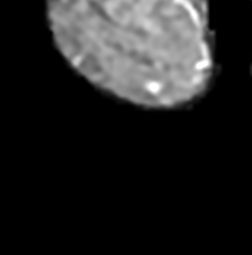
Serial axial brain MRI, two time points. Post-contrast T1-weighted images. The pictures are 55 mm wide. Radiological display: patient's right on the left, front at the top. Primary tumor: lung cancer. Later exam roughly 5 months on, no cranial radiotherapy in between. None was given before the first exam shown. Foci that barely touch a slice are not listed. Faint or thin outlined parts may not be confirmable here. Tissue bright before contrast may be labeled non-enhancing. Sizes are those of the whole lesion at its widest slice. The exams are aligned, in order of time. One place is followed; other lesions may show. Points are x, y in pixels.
First exam: 4 mm, 0.03 mL, (154, 87).
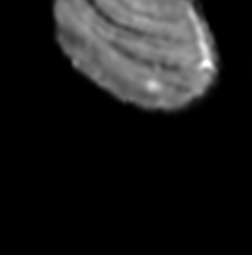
Second exam: 5 × 3 mm, 0.03 mL, (152, 84).
A lesion in the right cerebellar hemisphere is followed. On the second exam, it measures about the same, 5 mm.